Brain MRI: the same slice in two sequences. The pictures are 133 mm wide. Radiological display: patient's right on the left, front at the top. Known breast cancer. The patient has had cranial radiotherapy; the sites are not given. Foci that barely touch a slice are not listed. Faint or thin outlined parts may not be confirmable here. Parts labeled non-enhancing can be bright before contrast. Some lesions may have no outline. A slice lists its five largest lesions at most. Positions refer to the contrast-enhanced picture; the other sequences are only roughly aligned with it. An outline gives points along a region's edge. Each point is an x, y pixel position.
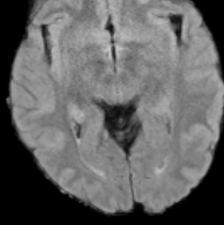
FLAIR image.
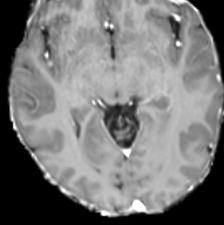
T1-weighted post-gadolinium image.
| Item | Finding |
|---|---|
| Lesion 1 | thin, surface-based enhancing metastasis on the right, 94 mm from end to end in three parts; parts at outline 8,97 13,100 13,114 15,115 15,121 18,128 17,133 15,129 13,128 13,124 9,119 9,101 and outline 17,134 20,134 20,137 25,140 25,142 27,144 27,148 20,142 20,139 and outline 30,150 36,153 41,164 47,169 54,180 61,187 77,194 81,199 87,199 88,202 94,202 100,209 111,210 112,216 102,216 93,207 88,209 74,198 71,199 67,195 64,195 59,190 58,186 43,177 43,172 39,165 29,155 |
| Lesion 2 | plaque-like enhancing deposit over the left cerebral hemisphere, 39 mm long and up to 3 mm thick in the part shown; outline 180,0 186,0 191,2 192,4 200,11 201,16 205,22 205,25 207,26 209,32 212,35 213,40 215,41 215,47 216,48 217,54 212,52 211,50 211,46 209,44 209,41 207,37 207,34 204,32 203,26 201,24 200,20 197,18 195,14 195,12 192,10 190,6 188,6 187,5 182,5 180,3 |